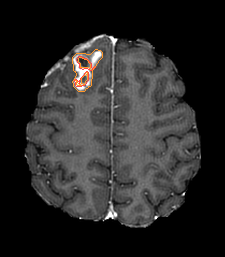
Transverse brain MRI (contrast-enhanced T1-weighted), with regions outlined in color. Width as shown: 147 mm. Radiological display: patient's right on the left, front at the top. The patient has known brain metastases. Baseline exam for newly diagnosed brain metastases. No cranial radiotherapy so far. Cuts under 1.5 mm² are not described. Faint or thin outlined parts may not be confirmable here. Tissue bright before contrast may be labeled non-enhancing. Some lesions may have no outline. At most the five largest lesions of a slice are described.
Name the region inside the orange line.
Enhancement along the surgical cavity in the right frontal lobe measures 30 mm long and up to 7 mm thick.
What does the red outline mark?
A resection cavity of 12 × 7 mm lies in the right frontal lobe.